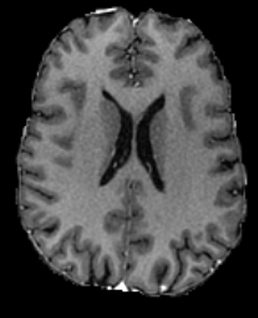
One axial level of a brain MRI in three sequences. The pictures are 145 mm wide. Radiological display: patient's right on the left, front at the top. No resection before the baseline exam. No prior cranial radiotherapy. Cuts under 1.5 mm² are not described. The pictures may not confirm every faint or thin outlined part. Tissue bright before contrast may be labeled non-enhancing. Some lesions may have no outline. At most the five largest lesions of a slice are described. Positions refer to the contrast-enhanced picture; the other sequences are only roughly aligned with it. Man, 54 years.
Post-contrast T1-weighted image.
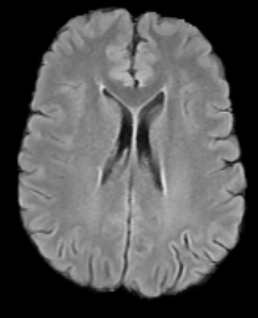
T2 FLAIR image.
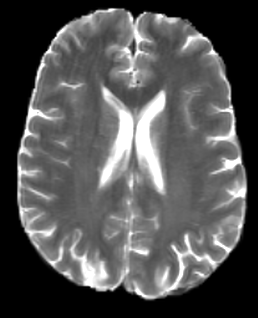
T2-weighted image.
There is an enhancing nodule in the left parieto-occipital region, measuring 5 × 5 mm.